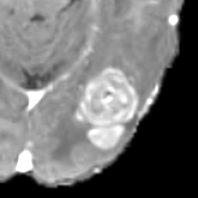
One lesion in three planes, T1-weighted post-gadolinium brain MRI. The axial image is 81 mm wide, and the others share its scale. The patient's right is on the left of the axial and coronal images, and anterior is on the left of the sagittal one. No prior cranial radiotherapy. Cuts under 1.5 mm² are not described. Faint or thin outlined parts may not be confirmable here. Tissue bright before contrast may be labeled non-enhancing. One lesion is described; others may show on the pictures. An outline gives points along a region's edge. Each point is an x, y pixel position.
Axial: 34 × 26 mm, outline 107,68 119,68 137,88 139,108 118,147 98,149 72,114 85,83.
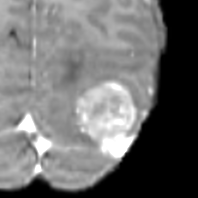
Coronal: 30 × 26 mm, outline 103,80 117,80 127,87 137,103 139,118 126,137 104,140 99,147 85,133 83,141 77,140 73,107 85,89.
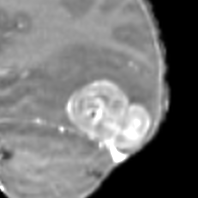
Sagittal: 37 × 27 mm, outline 102,78 112,80 131,102 152,115 152,130 140,149 117,149 109,140 89,140 70,123 65,111 70,96 83,85.
The images show an enhancing metastasis near the tentorium on the left. Overall size: 34 × 26 mm axially, 29 mm craniocaudally; volume 11 mL. The non-enhancing core makes up 20% of its volume.